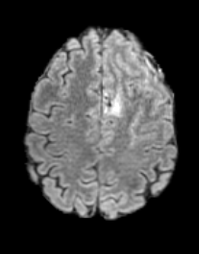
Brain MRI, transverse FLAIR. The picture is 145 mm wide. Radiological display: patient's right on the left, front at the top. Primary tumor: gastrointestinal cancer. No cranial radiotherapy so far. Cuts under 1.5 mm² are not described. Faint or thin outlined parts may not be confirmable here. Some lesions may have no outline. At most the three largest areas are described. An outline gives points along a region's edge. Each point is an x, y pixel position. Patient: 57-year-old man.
Findings: Bright signal of 29 × 18 mm borders the surgical cavity in the left frontal lobe. Extent of the bright signal: outline 109,80 112,80 112,83 114,86 115,87 118,85 122,86 123,96 125,97 125,108 123,110 122,118 107,118 107,116 114,115 115,112 118,109 118,101 116,100 115,94 111,90 107,89 107,83.
Impression: Perilesional edema.